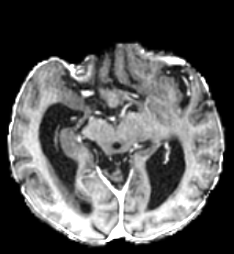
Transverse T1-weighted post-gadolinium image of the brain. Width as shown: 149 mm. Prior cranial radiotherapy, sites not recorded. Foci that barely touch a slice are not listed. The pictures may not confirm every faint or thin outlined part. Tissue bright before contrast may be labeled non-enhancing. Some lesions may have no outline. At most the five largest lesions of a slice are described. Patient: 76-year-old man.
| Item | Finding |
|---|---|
| Lesions on this slice | 2 |
| Lesion 1 | enhancing lesion near the midline, 9 × 8 mm |
| Lesion 2 | enhancing metastasis in the paramedian frontal region, 2 mm |